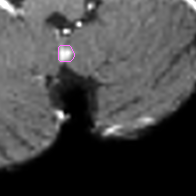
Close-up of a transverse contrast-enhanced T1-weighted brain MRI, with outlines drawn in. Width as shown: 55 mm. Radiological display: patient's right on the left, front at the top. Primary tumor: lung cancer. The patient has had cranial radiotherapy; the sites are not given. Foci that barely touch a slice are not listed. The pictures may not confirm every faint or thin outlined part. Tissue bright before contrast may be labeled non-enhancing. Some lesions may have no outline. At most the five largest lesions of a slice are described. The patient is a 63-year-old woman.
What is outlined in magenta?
There is an enhancing metastasis in the cerebellum near the midline, measuring 5 × 5 mm.